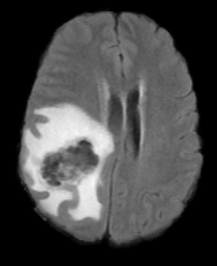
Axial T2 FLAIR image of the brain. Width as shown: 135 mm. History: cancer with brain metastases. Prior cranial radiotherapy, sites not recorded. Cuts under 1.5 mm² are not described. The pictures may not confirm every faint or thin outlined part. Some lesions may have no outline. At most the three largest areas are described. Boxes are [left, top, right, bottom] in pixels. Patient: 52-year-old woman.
Edema of 80 × 61 mm surrounds a 44 × 30 mm lesion in the right cerebral hemisphere. Extent of the bright signal: box [22, 104, 115, 221].